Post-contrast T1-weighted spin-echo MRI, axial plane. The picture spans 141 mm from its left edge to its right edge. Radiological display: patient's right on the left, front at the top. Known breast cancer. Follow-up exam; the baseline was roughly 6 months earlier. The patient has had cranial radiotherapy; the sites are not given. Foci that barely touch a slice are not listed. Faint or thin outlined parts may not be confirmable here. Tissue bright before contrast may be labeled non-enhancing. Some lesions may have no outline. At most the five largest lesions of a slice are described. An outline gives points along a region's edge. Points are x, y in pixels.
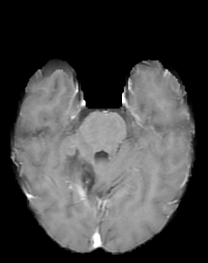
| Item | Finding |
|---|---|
| Cavity | in the right posterior fossa, 32 × 15 mm; outline 78,151 83,154 85,160 95,167 97,185 92,192 91,197 81,189 74,177 72,162 |